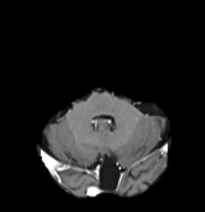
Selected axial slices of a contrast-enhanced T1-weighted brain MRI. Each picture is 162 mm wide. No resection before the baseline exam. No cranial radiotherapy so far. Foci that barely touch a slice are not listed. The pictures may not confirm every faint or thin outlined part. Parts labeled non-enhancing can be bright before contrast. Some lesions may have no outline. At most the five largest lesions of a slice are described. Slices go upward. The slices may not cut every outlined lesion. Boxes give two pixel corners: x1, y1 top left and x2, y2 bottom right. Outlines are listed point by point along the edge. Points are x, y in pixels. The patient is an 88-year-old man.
Slice 1: No metastasis recorded here.
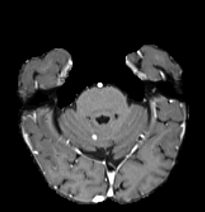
Slice 2: Metastasis in the right medial cerebellum, 7 × 5 mm, box x1=91 y1=133 x2=98 y2=141.
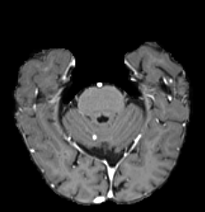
Slice 3: Enhancing lesion in the right medial cerebellum, 6 × 5 mm, box x1=92 y1=135 x2=98 y2=141; enhancing nodule in the left temporal lobe, 4 mm, box x1=169 y1=79 x2=172 y2=83.
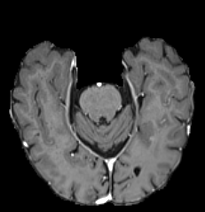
Slice 4: Poorly enhancing lesion in the left temporal lobe, 6 × 5 mm, box x1=148 y1=136 x2=155 y2=141.
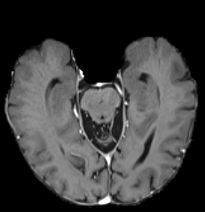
Slice 5: No metastasis is outlined at this level.
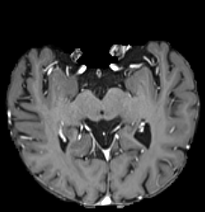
Slice 6: Lesion in the right temporal lobe, 4 mm, box x1=40 y1=151 x2=44 y2=154.
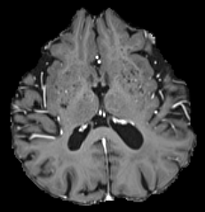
Slice 7: No metastasis is outlined at this level.
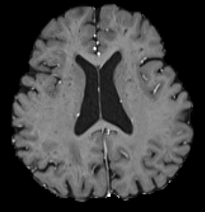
Slice 8: No metastasis recorded here.
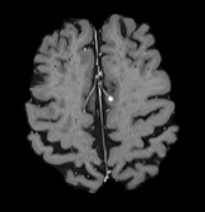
Slice 9: Enhancing lesion in the left frontal lobe, 6 × 5 mm, box x1=108 y1=95 x2=115 y2=101.
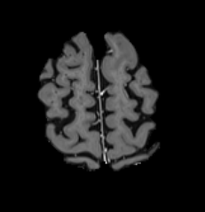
Slice 10: No metastasis is outlined at this level.
Five metastases are outlined on this exam, with a total volume of 0.23 mL. The largest by volume, 7 × 5 mm, is in the right medial cerebellum. Supratentorial: four; infratentorial: one.